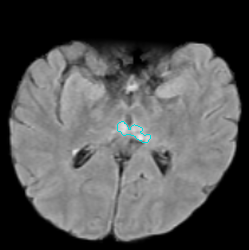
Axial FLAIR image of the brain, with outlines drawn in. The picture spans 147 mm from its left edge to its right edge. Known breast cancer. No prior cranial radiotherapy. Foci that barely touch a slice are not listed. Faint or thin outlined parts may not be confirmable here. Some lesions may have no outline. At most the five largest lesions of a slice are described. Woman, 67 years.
Cyan: FLAIR-bright signal (edema or treatment change).